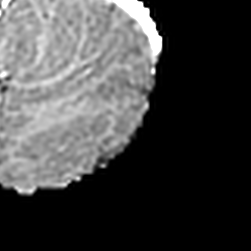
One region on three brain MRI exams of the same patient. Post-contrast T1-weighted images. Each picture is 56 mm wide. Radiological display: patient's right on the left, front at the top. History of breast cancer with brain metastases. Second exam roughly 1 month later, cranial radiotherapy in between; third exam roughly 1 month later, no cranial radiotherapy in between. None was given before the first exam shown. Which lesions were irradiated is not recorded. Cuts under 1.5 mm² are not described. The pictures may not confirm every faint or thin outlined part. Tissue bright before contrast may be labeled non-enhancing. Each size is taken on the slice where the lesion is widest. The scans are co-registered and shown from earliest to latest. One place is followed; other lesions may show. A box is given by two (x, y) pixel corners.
First exam: no lesion outlined at this place.
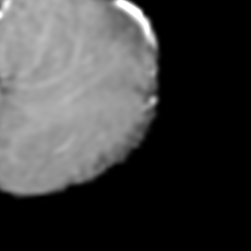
Second exam: no lesion outlined at this place.
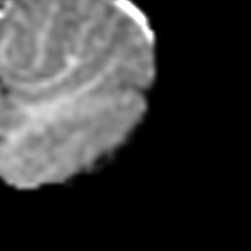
Third exam: 4 mm, 0.02 mL, box (66, 55)-(83, 70).
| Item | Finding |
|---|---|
| Lesion | metastasis in the left cerebellar hemisphere |
| Second exam | has no outline yet |
| Third exam | is new, measuring 4 mm |